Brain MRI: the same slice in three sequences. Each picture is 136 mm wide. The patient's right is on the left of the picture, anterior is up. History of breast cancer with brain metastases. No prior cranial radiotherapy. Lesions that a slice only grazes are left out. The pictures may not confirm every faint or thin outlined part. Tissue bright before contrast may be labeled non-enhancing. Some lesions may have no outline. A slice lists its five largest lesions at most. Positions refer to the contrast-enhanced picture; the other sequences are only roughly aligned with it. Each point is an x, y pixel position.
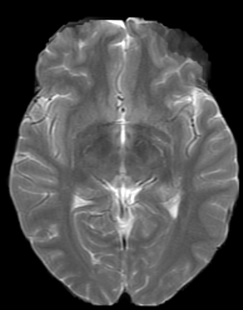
T2-weighted image.
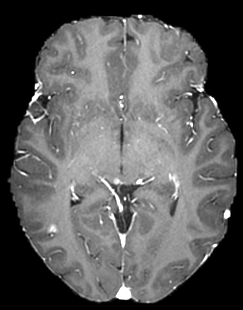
T1-weighted post-gadolinium image.
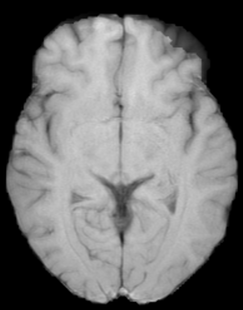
Unenhanced T1-weighted image.
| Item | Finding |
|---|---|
| Lesions on this slice | 2 |
| Lesion 1 | metastasis in the right temporo-occipital region, 8 × 7 mm; (51, 228) |
| Lesion 2 | enhancing metastasis in the brainstem, 5 mm; (116, 180) |